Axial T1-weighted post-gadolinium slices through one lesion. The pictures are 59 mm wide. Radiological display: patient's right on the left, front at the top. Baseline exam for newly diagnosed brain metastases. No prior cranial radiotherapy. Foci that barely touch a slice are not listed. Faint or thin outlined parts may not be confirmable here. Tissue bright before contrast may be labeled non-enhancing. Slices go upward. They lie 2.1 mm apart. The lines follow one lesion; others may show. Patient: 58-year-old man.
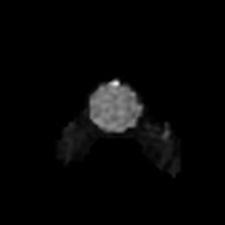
Slice 1: the lesion has no outline here.
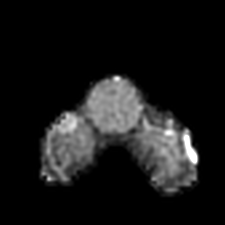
Slice 2: 6 × 5 mm.
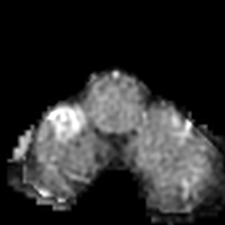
Slice 3: 11 × 10 mm.
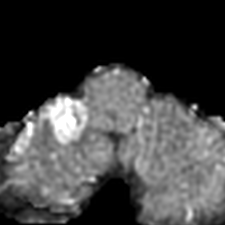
Slice 4: 12 × 11 mm.
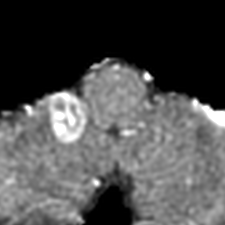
Slice 5: 13 × 10 mm.
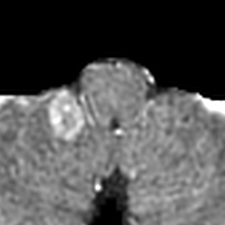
Slice 6: 13 × 9 mm, with a non-enhancing core.
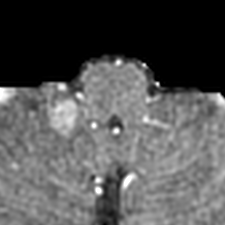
Slice 7: 10 × 8 mm.
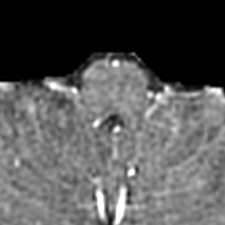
Slice 8: the lesion has no outline here.
Findings: There is a metastasis in the right cerebellar hemisphere. Overall size: 13 × 10 mm axially, 13 mm craniocaudally; volume 0.89 mL.